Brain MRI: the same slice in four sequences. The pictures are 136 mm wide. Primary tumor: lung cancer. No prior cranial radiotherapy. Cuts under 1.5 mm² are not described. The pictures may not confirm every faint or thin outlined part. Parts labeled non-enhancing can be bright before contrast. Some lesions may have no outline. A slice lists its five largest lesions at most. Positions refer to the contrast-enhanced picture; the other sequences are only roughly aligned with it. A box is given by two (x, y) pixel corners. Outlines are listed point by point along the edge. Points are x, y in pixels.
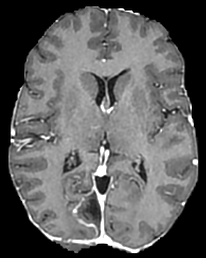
Post-contrast T1-weighted image.
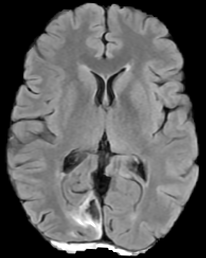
FLAIR image.
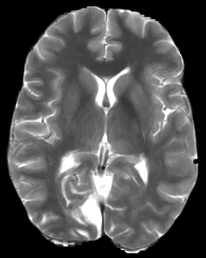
T2-weighted image.
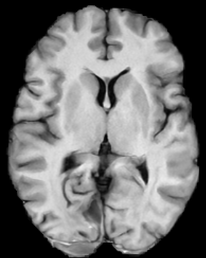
Unenhanced T1-weighted image.
Findings: There is a surgical cavity in the right parieto-occipital region, 28 × 16 mm on this slice. T2/FLAIR-bright signal of 28 × 11 mm, edema or treatment change, borders it. Position: box (77, 191)-(102, 233). Enhancement along the surgical cavity in the right parieto-occipital region measures 32 × 16 mm in two parts. The same patch of bright signal touches it. Position: parts at outline (79, 203) (82, 203) (82, 206) (79, 209) (77, 214) (80, 218) (86, 222) (92, 222) (97, 226) (99, 233) (97, 239) (95, 239) (96, 234) (95, 231) (91, 227) (87, 227) (79, 223) (76, 217) (73, 215) (74, 207) and outline (92, 190) (94, 190) (93, 193) (88, 196) (87, 193) (89, 193).
Impression: Enhancing tissue at the cavity margin in the right parieto-occipital region.